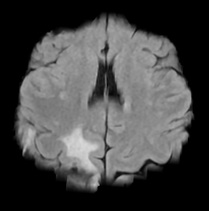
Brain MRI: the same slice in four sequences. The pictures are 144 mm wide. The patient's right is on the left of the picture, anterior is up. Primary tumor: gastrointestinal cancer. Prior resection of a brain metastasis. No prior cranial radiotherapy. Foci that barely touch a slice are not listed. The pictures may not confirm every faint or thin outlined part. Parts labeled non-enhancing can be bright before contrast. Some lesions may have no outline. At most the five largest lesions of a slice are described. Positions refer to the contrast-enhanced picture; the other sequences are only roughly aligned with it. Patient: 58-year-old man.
FLAIR image.
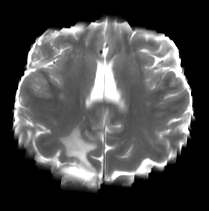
T2-weighted image.
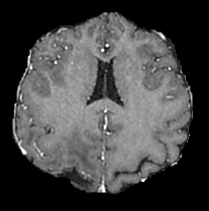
Contrast-enhanced T1-weighted image.
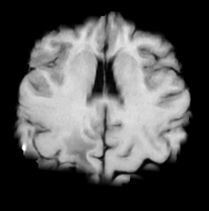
Unenhanced T1-weighted image.
- There is a surgical cavity in the right frontoparietal region, 26 × 13 mm on this slice. T2/FLAIR-bright signal of 9 × 5 mm, edema or treatment change, borders it.